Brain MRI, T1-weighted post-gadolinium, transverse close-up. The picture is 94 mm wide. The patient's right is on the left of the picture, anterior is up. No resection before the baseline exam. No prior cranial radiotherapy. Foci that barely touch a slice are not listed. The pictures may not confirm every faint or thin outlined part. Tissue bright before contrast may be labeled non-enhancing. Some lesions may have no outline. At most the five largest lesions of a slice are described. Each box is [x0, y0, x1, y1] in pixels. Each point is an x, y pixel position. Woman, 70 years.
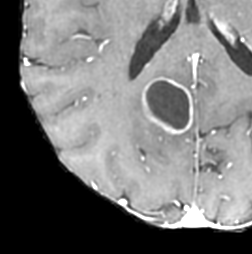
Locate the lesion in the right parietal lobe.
Box [140, 76, 193, 135].
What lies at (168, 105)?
A ring-enhancing metastasis, 24 × 20 mm, lies in the right parietal lobe. It enhances as a rim around a non-enhancing center.